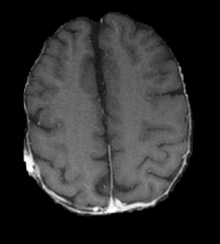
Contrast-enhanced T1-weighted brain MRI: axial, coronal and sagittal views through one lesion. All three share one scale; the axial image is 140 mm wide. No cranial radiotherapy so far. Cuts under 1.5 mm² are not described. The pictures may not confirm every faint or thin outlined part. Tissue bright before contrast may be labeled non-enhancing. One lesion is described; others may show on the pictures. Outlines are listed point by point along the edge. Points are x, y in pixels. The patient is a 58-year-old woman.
Axial: 20 × 8 mm, outline 24,149 32,154 33,161 40,168 39,177 36,175 34,178 29,175 26,169 26,163 24,162.
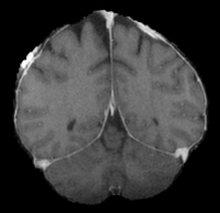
Coronal: 19 mm long and up to 6 mm thick, outline 36,46 40,46 40,49 34,54 36,56 36,55 40,56 35,60 30,68 27,68 25,71 22,71 20,64 23,60 26,59 28,53 33,50.
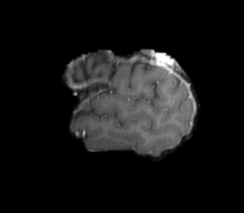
Sagittal: 24 mm from end to end in two parts, parts at outline 152,50 157,53 165,53 167,56 173,59 177,65 169,68 152,66 156,63 155,62 153,62 156,60 156,58 149,56 152,54 151,54 and outline 177,68 181,68 182,72 178,73 176,69.
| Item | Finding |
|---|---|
| Lesion | plaque-like enhancing deposit over the right parietal region |
| Size | 20 mm in the axial plane and 18 mm in height, 1.0 mL |